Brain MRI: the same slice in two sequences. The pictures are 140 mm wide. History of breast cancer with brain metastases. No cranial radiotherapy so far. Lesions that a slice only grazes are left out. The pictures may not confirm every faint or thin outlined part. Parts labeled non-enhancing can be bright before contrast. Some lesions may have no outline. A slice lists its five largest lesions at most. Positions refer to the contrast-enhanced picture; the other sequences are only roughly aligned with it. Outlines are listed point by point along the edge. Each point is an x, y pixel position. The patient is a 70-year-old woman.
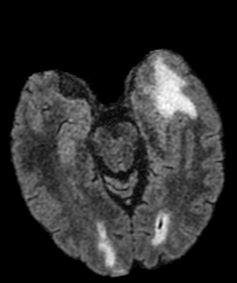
FLAIR image.
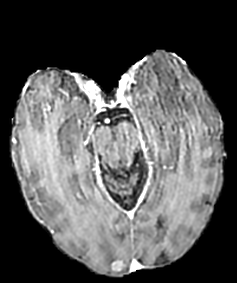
Contrast-enhanced T1-weighted image.
- There is an enhancing lesion in the right occipital lobe, measuring 9 × 8 mm. Bright T2/FLAIR signal (edema) of 22 × 10 mm surrounds it. In the picture: outline 117,259 123,260 123,263 125,265 123,271 111,271 111,263.